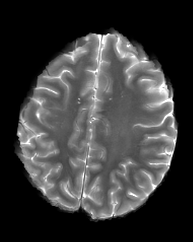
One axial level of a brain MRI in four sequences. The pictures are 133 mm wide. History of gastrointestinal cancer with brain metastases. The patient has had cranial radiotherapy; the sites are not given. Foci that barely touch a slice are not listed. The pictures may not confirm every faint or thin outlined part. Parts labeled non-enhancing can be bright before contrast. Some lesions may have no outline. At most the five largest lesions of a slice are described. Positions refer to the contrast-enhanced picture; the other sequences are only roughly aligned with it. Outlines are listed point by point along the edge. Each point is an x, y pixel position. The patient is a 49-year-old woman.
T2-weighted image.
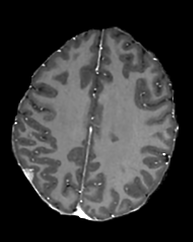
Contrast-enhanced T1-weighted image.
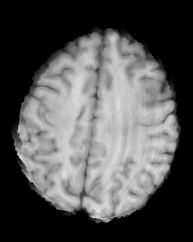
Unenhanced T1-weighted image.
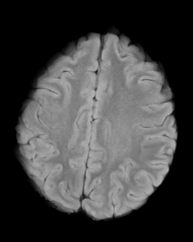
FLAIR image.
A metastasis, 11 × 7 mm, lies in the right parieto-occipital region. There is no edema around it at this level. In the picture: outline (27, 168) (28, 169) (33, 169) (34, 176) (31, 183) (23, 172) (23, 170).